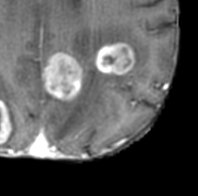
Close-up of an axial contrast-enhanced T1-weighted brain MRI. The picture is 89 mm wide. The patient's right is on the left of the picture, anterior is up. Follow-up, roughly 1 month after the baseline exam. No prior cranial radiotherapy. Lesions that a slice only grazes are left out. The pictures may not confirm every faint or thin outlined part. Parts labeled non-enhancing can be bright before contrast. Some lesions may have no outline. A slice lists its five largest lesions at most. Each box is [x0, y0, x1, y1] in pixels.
Findings: In the right parietal lobe there is an enhancing lesion, 21 × 5 mm in the part shown. In the picture: box [0, 99, 12, 145]. A metastasis, 23 × 19 mm, lies in the left frontoparietal region. A small part of it does not enhance. Location in the picture: box [43, 51, 82, 101]. In the left frontoparietal region there is a metastatic lesion, 19 × 16 mm. It has a non-enhancing center. Location in the picture: box [94, 43, 135, 76].
Impression: Multiple brain metastases.